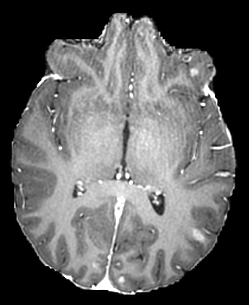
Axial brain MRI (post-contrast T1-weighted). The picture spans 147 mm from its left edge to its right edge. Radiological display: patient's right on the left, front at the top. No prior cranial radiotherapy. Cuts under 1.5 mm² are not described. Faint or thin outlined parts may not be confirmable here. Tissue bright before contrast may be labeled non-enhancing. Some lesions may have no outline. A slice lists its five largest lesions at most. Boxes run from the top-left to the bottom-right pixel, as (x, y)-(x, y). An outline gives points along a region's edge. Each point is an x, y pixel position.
Five lesions are outlined on this slice. A lesion, 5 mm, lies in the right parieto-occipital region. It is faint on this slice. In the picture: box (92, 262)-(100, 269). An enhancing metastasis in the paramedian occipital region measures 5 × 4 mm. Location in the picture: outline (121, 275) (125, 277) (125, 282) (120, 284) (118, 279). An enhancing nodule, 3 mm, lies in the left deep gray matter. In the picture: box (146, 184)-(151, 188). In the left frontal lobe there is an enhancing nodule, 6 × 5 mm. In the picture: outline (191, 68) (196, 68) (200, 73) (196, 76) (190, 76). A metastatic lesion, 10 × 8 mm, lies in the left parietal lobe. Location in the picture: outline (194, 228) (204, 229) (204, 234) (206, 239) (204, 242) (199, 242) (192, 237) (191, 230).